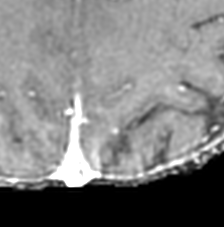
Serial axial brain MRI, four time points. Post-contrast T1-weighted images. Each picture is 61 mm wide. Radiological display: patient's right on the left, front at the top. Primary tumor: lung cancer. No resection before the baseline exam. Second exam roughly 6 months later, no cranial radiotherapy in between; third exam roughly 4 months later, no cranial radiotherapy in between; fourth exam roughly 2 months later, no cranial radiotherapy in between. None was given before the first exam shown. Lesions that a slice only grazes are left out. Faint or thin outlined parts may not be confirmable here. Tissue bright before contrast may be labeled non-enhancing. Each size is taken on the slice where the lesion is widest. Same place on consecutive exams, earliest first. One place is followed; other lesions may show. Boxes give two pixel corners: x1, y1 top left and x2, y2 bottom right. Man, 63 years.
First exam: 3 mm, 0.01 mL, box x1=110 y1=128 x2=120 y2=136.
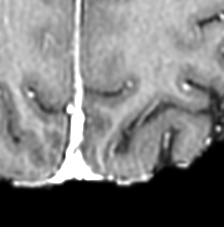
Second exam: no lesion outlined at this place.
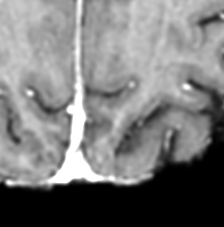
Third exam: no lesion outlined at this place.
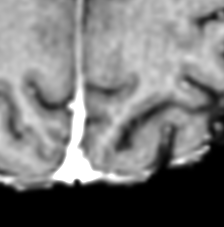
Fourth exam: no lesion outlined at this place.
- Target: a lesion in the left parietal lobe.
- On the second exam, it has no outline now; it measured 3 mm.
- On the third exam, it still has no outline.
- On the fourth exam, it still has no outline.